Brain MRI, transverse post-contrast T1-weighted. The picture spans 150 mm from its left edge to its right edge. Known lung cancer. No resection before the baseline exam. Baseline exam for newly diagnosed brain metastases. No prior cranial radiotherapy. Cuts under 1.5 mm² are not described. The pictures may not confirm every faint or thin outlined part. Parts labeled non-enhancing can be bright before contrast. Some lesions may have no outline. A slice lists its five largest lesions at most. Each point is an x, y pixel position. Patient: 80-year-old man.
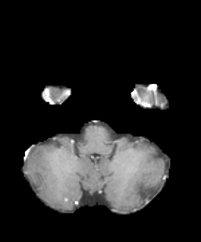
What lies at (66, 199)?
In the right cerebellar hemisphere there is an enhancing nodule, 4 mm.
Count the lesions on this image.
One: 4 mm in the right cerebellar hemisphere.
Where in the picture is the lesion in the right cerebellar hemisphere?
(66, 199).